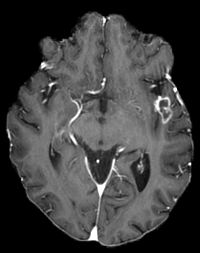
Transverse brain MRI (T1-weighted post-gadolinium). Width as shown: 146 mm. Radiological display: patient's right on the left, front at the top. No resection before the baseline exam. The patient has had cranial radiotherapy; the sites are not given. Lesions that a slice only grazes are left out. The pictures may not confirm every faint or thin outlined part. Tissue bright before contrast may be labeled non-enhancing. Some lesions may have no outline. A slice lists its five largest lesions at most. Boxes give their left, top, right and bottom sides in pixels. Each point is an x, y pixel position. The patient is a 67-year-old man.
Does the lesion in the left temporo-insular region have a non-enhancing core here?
Yes, a non-enhancing core is outlined in it.
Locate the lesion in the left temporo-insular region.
Box left=154, top=97, right=173, bottom=125.
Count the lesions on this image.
One: 21 × 14 mm in the left temporo-insular region.